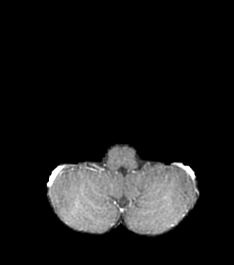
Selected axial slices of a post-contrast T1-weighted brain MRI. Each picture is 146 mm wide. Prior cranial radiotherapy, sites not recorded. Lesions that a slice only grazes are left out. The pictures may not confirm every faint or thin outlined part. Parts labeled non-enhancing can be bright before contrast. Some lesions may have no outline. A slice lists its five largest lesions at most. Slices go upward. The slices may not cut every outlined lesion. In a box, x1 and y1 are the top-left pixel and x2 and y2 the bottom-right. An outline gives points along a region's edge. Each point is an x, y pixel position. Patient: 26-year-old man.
Slice 1: No metastasis is outlined at this level.
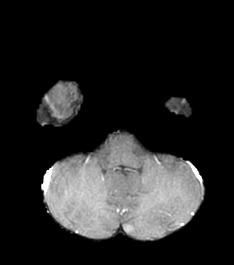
Slice 2: Metastasis in the cerebellum near the midline, 8 × 6 mm, outline 124,224 132,225 134,230 130,233 125,232 122,225.
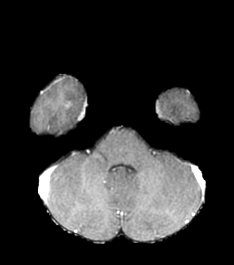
Slice 3: Metastasis in the right temporal lobe, 7 × 6 mm, outline 64,101 72,101 73,102 73,106 72,106 69,109 69,110 65,110 65,108 63,106 63,102.
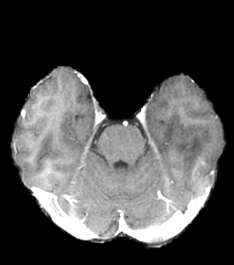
Slice 4: No metastasis is outlined at this level.
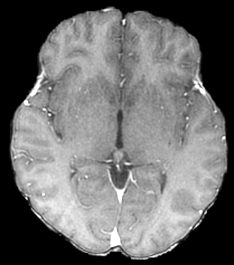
Slice 5: No metastasis recorded here.
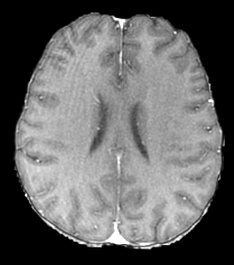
Slice 6: No metastasis recorded here.
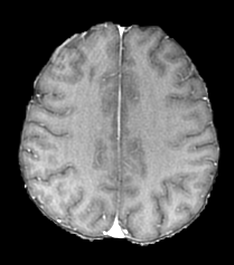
Slice 7: No metastasis recorded here.
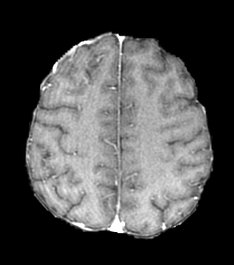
Slice 8: Enhancement along the surgical cavity in the right frontal lobe, 9 × 3 mm in three parts, parts at box x1=80 y1=70 x2=84 y2=73 and box x1=82 y1=76 x2=85 y2=78 and box x1=85 y1=80 x2=88 y2=83; enhancement along the surgical cavity in the right frontal lobe, 6 × 2 mm, outline 101,55 104,55 104,57 102,57 99,61 96,61 96,59; surgical cavity in the right frontal lobe, 13 × 9 mm; outline 90,61 92,66 93,65 98,65 98,68 91,74 91,76 92,79 89,79 87,81 84,81 83,80 84,77 87,78 88,78 89,77 85,72 85,69 88,69 89,70 90,69 90,68 87,65.
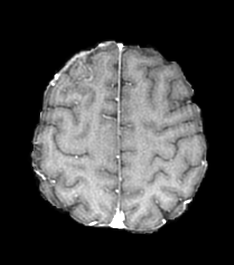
Slice 9: Enhancing tissue at the cavity margin in the right frontal lobe, 10 × 7 mm in three parts, parts at outline 83,66 85,66 86,69 84,69 and outline 92,76 93,77 91,81 88,80 85,81 84,79 88,79 and outline 89,68 92,70 92,73 91,72 88,70; surgical cavity in the right frontal lobe, 6 × 4 mm; outline 87,56 90,56 93,61 93,64 88,64 86,62 86,57.
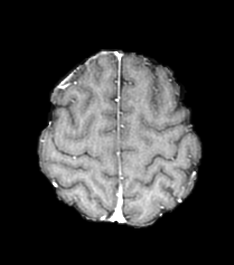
Slice 10: Poorly enhancing lesion in the left parietal lobe, 2 mm, box x1=187 y1=159 x2=190 y2=161.
- Number of metastases: three; total tumor volume 0.28 mL.
- The largest by volume lies in the cerebellum near the midline and measures 8 × 6 mm.
- Two lie above the tentorium and one below it.
- Surgical cavity in the right frontal lobe, 21 × 9 mm, with 0.20 mL of enhancing tissue at its margin.
- Surgical cavity in the left parietal lobe, 4 mm, with no outlined tumor touching it.
- Surgical cavity in the right frontal lobe, 6 × 3 mm, with no outlined tumor touching it.
- Surgical cavity in the paramedian frontal region, 4 mm, with no outlined tumor touching it.